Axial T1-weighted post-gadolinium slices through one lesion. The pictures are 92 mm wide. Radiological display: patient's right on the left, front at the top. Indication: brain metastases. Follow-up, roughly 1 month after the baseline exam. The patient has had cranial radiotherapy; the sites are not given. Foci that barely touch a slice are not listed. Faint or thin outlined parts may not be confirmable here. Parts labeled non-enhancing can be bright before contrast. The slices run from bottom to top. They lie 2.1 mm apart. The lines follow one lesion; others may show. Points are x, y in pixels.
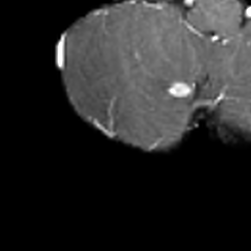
Slice 1: the lesion has no outline here.
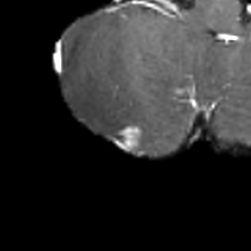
Slice 2: 10 × 9 mm, (130, 134).
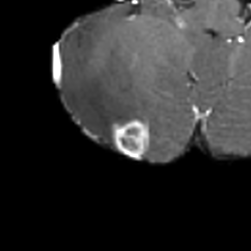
Slice 3: 16 × 15 mm, with a non-enhancing core, (132, 138).
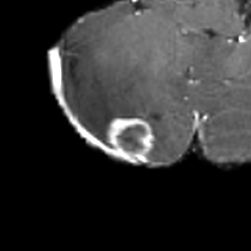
Slice 4: 19 × 16 mm, with a non-enhancing core, (130, 137).
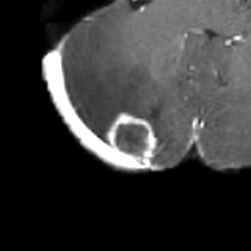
Slice 5: 21 × 17 mm, with a non-enhancing core, (131, 137).
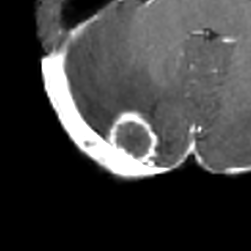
Slice 6: 21 × 19 mm, with a non-enhancing core, (131, 133).
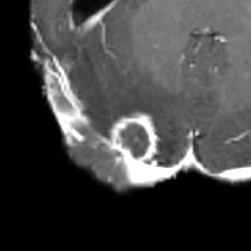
Slice 7: 20 × 20 mm, with a non-enhancing core, (133, 137).
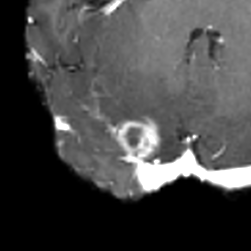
Slice 8: 19 × 18 mm, with a non-enhancing core, (139, 140).
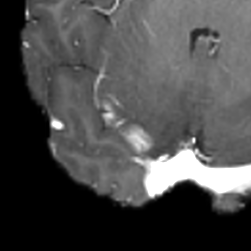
Slice 9: 13 × 12 mm, (135, 136).
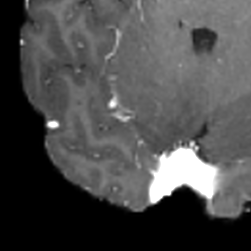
Slice 10: the lesion has no outline here.
Findings: The images show a ring-enhancing lesion in the right cerebellar hemisphere. Overall size: 21 × 19 mm axially, 18 mm craniocaudally; volume 3.0 mL. The non-enhancing core makes up 31% of its volume.